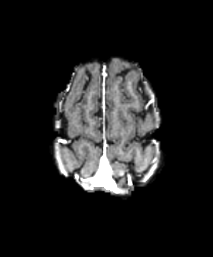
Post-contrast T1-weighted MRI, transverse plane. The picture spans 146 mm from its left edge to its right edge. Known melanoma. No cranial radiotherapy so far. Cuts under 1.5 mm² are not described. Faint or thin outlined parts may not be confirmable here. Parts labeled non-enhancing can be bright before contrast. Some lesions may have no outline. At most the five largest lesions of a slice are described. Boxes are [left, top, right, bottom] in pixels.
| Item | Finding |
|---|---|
| Lesion 1 | enhancing nodule in the left frontoparietal region, 5 × 4 mm; box [118, 170, 124, 177] |